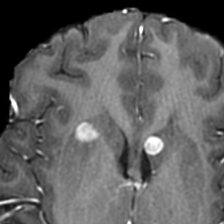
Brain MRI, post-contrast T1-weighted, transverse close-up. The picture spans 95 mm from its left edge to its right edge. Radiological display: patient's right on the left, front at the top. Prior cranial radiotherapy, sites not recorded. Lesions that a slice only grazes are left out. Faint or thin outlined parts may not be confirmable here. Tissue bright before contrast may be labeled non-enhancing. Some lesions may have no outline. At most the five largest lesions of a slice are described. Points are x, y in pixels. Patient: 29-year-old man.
Findings: A poorly enhancing lesion in the right temporoparietal region measures 2 mm. Location in the picture: (26, 207). In the right deep gray matter there is an enhancing metastasis, 11 × 10 mm. In the picture: (85, 132). There is a metastasis in the left cerebral hemisphere, measuring 9 × 9 mm. Location in the picture: (153, 145).
Impression: Multiple brain metastases.